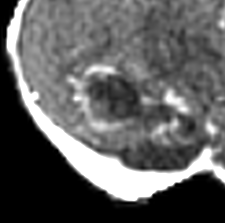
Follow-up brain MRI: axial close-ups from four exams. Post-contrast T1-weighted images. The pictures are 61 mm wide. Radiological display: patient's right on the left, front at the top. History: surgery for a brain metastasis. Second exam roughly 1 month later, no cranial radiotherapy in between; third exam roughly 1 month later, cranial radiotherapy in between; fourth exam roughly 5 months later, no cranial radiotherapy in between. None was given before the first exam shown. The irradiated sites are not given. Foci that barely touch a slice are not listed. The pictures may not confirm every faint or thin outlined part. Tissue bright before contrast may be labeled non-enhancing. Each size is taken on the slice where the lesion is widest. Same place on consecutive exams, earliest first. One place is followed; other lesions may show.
First exam: 39 × 16 mm, 2.0 mL in eight parts.
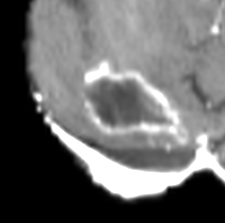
Second exam: 36 × 20 mm, 3.7 mL.
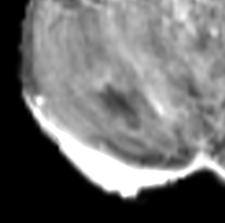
Third exam: 31 × 14 mm, 1.9 mL.
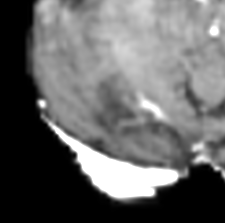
Fourth exam: 22 × 6 mm, 0.54 mL in four parts.
Enhancing tissue at the cavity margin in the right cerebellar hemisphere is followed. On the second exam, it has a volume of 3.7 mL, previously 2.0 mL. On the third exam, it measures 31 mm against 36 mm before (volume 3.7 to 1.9 mL). On the fourth exam, it has a volume of 0.54 mL, previously 1.9 mL.